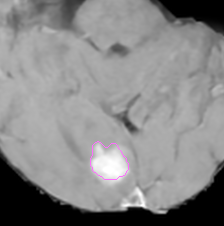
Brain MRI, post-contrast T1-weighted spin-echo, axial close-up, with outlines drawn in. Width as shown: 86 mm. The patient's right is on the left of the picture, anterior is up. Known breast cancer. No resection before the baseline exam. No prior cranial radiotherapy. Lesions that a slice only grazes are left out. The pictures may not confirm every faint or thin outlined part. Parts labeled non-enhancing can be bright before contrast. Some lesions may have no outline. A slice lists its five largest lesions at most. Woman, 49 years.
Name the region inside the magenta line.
A metastasis, 17 × 13 mm, lies in the right cerebral hemisphere.